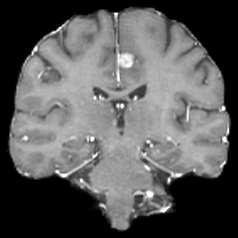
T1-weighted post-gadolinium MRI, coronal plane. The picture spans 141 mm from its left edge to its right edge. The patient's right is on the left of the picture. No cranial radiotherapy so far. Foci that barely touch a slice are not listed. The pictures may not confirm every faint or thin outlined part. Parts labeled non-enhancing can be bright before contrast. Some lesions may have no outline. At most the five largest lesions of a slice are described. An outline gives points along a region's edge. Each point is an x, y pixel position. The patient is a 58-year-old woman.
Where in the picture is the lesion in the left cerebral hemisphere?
Outline (126, 52) (130, 52) (135, 56) (135, 62) (129, 70) (123, 70) (119, 67) (118, 57) (120, 54).
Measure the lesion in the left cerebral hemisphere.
About 11 × 10 mm.
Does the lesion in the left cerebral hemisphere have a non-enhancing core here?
No non-enhancing core is outlined in it.